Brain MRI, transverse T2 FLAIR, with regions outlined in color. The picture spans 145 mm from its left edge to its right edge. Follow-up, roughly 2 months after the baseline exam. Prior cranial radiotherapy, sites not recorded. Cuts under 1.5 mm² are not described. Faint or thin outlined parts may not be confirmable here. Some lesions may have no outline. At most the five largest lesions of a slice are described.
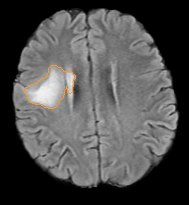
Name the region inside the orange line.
Edema, covering 7.1 cm² of this slice.